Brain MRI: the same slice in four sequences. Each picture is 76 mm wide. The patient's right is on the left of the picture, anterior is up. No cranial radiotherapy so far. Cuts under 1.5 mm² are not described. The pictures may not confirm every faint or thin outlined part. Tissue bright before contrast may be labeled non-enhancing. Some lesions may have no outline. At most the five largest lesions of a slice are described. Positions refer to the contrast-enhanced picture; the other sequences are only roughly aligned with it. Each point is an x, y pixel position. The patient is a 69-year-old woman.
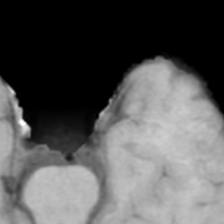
Unenhanced T1-weighted image.
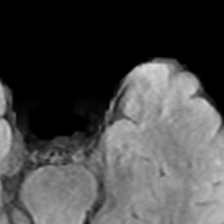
FLAIR image.
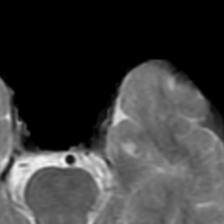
T2-weighted image.
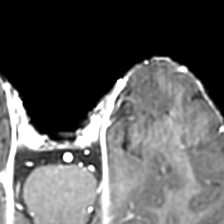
T1-weighted post-gadolinium image.
- Over the posterior fossa, near the midline there is a thin, surface-based enhancing metastasis, 12 mm from end to end in two parts. In the picture: parts at (53, 145) and (64, 134).